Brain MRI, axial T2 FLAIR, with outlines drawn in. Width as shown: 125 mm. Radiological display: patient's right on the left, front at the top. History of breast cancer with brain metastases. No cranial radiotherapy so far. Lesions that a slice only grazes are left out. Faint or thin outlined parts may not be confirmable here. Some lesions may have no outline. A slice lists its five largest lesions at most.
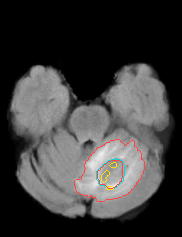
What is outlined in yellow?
The non-enhancing core, 8 × 4 mm.
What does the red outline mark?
Edema, covering 10.8 cm² of this slice.
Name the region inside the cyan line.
There is a metastasis in the left cerebellar hemisphere, measuring 22 × 18 mm.